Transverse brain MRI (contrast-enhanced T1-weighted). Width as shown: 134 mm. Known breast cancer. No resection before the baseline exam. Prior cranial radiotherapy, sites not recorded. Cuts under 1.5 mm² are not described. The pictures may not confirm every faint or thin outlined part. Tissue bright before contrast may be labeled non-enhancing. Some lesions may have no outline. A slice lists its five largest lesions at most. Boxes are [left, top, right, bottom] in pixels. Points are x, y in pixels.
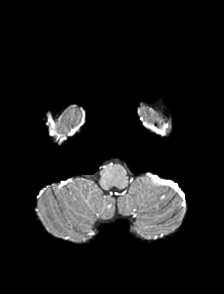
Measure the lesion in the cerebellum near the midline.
About 3 mm.
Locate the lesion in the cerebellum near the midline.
Box [107, 204, 112, 208].